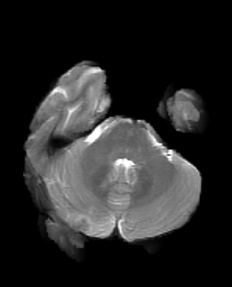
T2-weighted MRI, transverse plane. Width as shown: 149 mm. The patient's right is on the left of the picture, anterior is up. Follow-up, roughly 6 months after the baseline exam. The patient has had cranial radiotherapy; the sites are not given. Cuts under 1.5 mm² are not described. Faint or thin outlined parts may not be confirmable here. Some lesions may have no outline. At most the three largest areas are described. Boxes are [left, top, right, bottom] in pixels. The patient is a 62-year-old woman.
Findings: A lesion of 8 × 4 mm in the right cerebellar hemisphere has surrounding bright signal, in keeping with edema, over 18 × 12 mm. Extent of the bright signal: box [81, 211, 104, 234].
Impression: Perilesional edema or treatment change.